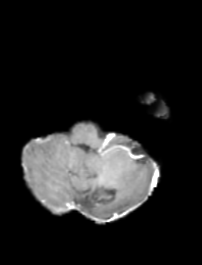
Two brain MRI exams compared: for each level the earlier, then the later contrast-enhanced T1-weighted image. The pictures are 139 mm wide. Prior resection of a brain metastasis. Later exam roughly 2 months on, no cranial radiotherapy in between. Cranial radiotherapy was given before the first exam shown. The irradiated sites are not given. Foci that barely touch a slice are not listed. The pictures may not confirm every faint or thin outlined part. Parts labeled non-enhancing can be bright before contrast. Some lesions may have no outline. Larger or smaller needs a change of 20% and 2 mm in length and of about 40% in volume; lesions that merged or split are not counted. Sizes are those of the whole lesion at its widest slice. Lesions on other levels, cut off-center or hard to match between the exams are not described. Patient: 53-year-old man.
Level 1, earlier: enhancing tissue at the cavity margin in the left cerebellar hemisphere, 9 mm, faint.
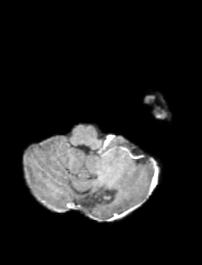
Level 1, later: the enhancing tissue at the cavity margin in the left cerebellar hemisphere has a volume of 0.04 mL, previously 0.08 mL.
Findings: Outlined metastases on the whole exam apart from tissue at the site of surgery: none earlier, none now. Their volume is 0 mL, previously 0 mL.